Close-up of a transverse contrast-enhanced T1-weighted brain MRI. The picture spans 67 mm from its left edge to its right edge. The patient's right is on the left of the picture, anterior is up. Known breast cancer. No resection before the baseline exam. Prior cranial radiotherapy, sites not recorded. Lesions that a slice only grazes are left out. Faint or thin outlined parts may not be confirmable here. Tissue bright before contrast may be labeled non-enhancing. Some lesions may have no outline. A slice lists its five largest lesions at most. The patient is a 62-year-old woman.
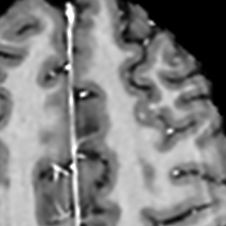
In the left frontal lobe there is an enhancing nodule, 2 mm.